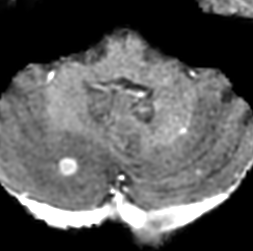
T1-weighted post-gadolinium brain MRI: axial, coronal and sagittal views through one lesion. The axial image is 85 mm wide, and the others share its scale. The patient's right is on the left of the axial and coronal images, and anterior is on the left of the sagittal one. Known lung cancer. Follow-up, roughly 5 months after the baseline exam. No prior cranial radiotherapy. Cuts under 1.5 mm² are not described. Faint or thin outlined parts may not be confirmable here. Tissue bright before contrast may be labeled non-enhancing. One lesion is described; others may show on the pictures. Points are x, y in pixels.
Axial: 7 × 7 mm, (67, 166).
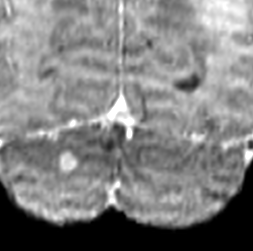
Coronal: 8 × 8 mm, (66, 162).
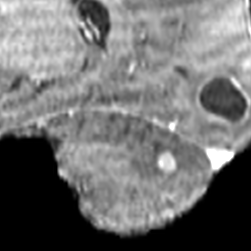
Sagittal: 8 × 7 mm, (165, 162).
- The images show an enhancing metastasis in the right cerebellar hemisphere.
- It measures 7 × 7 mm in the axial plane and 7 mm in total height, with a volume of 0.17 mL.